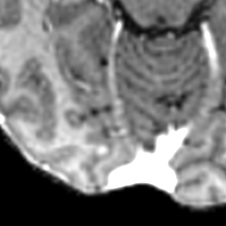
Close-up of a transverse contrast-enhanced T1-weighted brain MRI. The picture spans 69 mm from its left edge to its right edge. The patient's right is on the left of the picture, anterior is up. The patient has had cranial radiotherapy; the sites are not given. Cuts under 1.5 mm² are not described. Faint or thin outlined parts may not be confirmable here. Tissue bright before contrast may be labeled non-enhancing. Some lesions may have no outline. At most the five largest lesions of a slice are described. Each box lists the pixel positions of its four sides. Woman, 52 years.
- A metastasis near the tentorium on the right measures 5 mm. Location in the picture: box left=95, top=143, right=109, bottom=157.